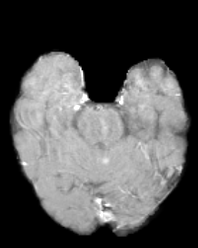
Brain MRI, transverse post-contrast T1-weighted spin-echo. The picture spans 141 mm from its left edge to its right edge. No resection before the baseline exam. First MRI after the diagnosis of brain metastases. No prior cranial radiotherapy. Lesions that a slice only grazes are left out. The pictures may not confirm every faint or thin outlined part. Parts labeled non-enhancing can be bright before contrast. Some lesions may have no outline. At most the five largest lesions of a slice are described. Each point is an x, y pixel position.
- A faint lesion, 5 mm, lies in the cerebellum near the midline. In the picture: (105, 160).